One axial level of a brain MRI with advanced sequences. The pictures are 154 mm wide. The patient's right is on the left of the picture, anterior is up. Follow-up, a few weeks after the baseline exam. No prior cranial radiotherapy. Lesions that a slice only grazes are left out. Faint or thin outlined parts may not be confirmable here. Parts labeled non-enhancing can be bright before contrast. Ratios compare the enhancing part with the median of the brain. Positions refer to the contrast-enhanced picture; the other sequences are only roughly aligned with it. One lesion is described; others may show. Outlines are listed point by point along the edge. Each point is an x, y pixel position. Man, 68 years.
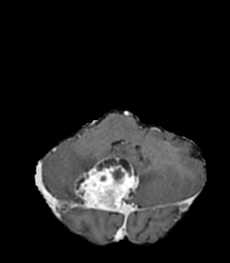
T1-weighted post-gadolinium image.
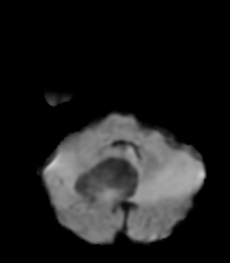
Diffusion-weighted image.
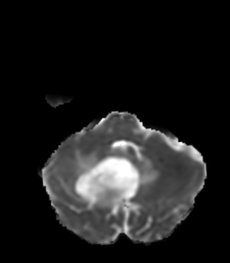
ADC map.
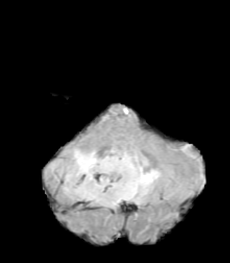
Susceptibility-weighted image.
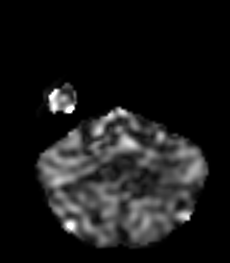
Arterial spin labeling perfusion image.
A metastasis, 46 × 38 mm, lies in the medial cerebellum, mostly on the right. It is partly non-enhancing. Location in the picture: outline 109,155 128,159 140,172 133,199 123,200 119,211 88,207 74,192 77,176. The ADC of the enhancing part is about 2.1 times that of brain. There is no marked susceptibility signal loss in it. The ASL signal of the enhancing part is about 0.7 times that of brain.